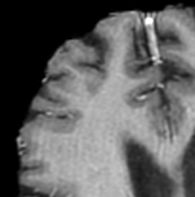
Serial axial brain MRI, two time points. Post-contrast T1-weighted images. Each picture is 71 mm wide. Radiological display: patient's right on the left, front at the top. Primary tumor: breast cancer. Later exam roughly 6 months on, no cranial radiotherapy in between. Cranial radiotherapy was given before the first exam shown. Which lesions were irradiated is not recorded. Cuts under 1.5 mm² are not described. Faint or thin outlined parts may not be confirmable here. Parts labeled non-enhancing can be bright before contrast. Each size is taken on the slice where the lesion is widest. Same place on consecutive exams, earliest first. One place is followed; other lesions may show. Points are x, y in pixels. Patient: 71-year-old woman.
First exam: no lesion outlined at this place.
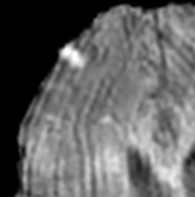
Second exam: 4 mm, 0.02 mL, (106, 118).
- Target: a lesion in the right frontal lobe.
- On the second exam, it has newly appeared (4 mm).